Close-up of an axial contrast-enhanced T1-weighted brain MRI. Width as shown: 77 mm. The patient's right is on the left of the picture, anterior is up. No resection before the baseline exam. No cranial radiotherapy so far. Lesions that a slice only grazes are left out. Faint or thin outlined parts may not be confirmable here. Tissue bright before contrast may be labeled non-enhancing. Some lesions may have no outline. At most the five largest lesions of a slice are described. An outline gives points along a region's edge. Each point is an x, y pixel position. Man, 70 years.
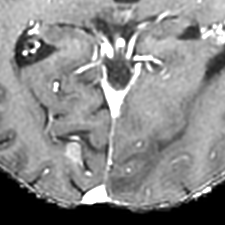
Findings: In the right occipital lobe there is an enhancing nodule, 8 × 6 mm. Location in the picture: outline 69,142 78,142 83,151 83,160 79,164 65,156 64,149.
Impression: Enhancing nodule in the right occipital lobe.